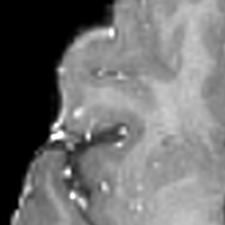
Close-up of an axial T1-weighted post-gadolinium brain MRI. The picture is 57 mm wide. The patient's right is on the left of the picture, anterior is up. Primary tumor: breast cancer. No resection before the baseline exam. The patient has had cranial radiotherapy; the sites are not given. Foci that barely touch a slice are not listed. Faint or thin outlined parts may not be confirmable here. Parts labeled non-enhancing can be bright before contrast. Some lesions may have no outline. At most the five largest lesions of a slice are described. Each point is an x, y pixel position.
- An enhancing metastasis in the right frontal lobe measures 4 mm. In the picture: (78, 111).